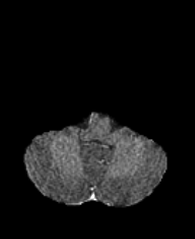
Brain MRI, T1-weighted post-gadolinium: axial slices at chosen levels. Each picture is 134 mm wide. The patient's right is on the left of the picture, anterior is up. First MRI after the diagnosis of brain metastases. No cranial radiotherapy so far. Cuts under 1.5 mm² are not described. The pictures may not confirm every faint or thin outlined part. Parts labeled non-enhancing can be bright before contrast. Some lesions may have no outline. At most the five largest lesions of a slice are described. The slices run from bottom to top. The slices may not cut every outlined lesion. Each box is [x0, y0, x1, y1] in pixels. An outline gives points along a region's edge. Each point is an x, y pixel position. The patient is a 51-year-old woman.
Slice 1: No metastasis recorded here.
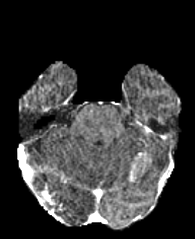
Slice 2: Enhancement along the surgical cavity in the right temporo-occipital region, 8 × 3 mm, outline 46,184 48,186 48,192 45,192 43,195 43,192 46,188; surgical cavity in the right parieto-occipital region, 20 × 14 mm; outline 44,192 47,192 51,197 53,197 59,203 63,203 64,205 63,209 61,210 60,216 57,219 47,212 46,208 41,203.
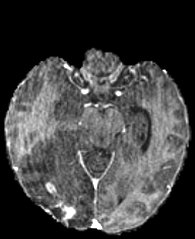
Slice 3: Enhancement along the surgical cavity in the right temporo-occipital region, 10 × 6 mm, outline 47,182 50,182 52,185 55,186 55,189 57,190 57,193 48,192 46,187; surgical cavity in the right parieto-occipital region, 32 × 17 mm; outline 43,187 47,187 48,191 51,193 60,193 65,201 77,210 77,217 70,225 66,223 61,225 54,220 55,208 47,199 41,196 41,189.
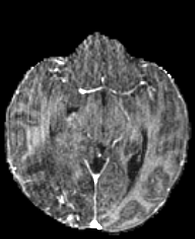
Slice 4: Enhancing tissue at the cavity margin in the right parieto-occipital region, 9 × 8 mm, outline 65,190 65,198 66,199 67,199 67,202 65,202 65,201 63,198 61,200 61,202 58,202 58,200 57,199 57,196 59,196 60,195 62,195 64,192; surgical cavity in the right parieto-occipital region, 20 × 16 mm; outline 64,197 65,201 67,202 69,205 73,205 75,208 80,212 80,216 74,219 71,222 70,225 68,225 65,220 65,217 69,217 71,215 73,215 74,214 74,212 73,211 71,213 66,212 63,216 58,216 57,215 58,205 60,204 61,199 62,199.
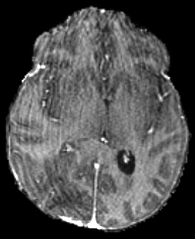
Slice 5: No lesion marked on this slice.
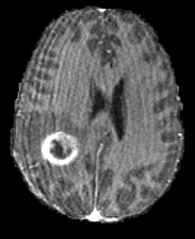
Slice 6: Lesion in the right frontoparietal region, 28 × 26 mm, outline 58,131 75,136 80,145 78,159 62,169 44,159 41,152 46,136.
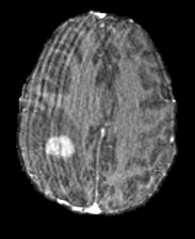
Slice 7: Metastasis in the right frontoparietal region, 23 × 17 mm, outline 62,135 73,139 78,148 78,155 70,161 57,159 53,155 46,155 46,143 48,139 51,136.
A single metastasis is outlined in the right frontoparietal region: 28 × 26 mm, 9.8 mL. Surgical cavity in the right parieto-occipital region, 32 × 17 mm, with 0.72 mL of enhancing tissue at its margin.